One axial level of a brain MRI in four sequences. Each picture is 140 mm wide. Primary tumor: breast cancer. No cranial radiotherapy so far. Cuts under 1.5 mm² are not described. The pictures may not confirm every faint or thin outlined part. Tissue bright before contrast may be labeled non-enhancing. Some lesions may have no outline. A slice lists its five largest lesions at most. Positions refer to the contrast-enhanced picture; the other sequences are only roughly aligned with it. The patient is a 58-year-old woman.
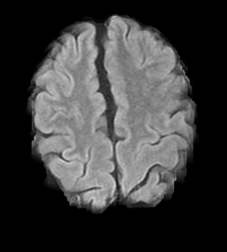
T2 FLAIR image.
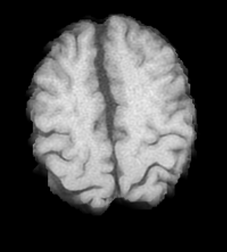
Pre-contrast T1-weighted image.
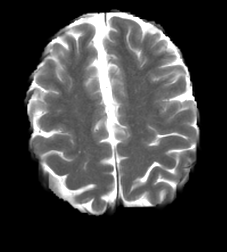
T2-weighted image.
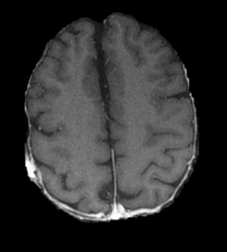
Post-contrast T1-weighted image.
Findings: A plaque-like enhancing deposit, 20 × 8 mm, lies over the right parietal region.
Impression: Thin, surface-based enhancing metastasis over the right parietal region.